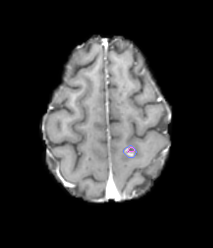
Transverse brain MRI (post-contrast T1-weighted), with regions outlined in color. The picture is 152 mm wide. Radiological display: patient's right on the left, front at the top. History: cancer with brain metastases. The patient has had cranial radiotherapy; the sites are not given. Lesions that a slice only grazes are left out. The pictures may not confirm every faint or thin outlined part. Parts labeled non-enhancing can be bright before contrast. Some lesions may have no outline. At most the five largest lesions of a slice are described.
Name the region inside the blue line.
In the left frontoparietal region there is a lesion, 9 × 8 mm.
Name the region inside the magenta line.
The non-enhancing core, 4 mm.